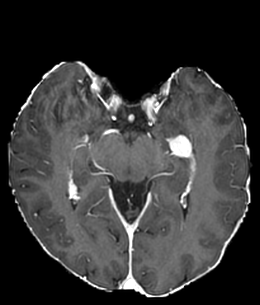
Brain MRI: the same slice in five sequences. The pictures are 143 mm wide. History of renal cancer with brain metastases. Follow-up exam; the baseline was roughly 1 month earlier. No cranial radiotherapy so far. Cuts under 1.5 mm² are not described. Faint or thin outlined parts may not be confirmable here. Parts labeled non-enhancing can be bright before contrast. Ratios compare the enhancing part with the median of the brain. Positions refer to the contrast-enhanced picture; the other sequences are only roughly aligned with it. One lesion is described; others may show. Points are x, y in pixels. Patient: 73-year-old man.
Post-contrast T1-weighted image.
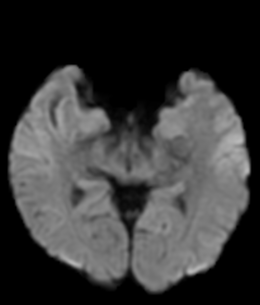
Diffusion-weighted image.
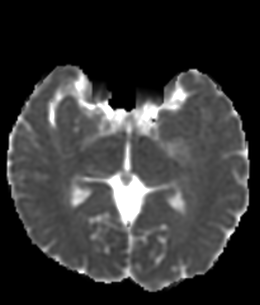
ADC map.
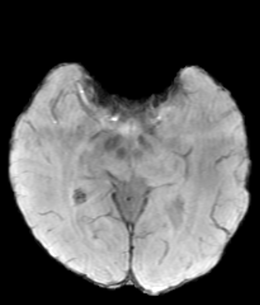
Susceptibility-weighted image.
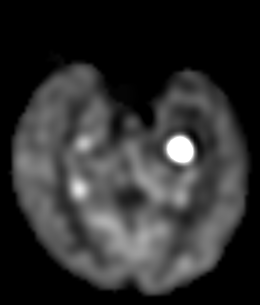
Arterial spin labeling perfusion image.
Findings: In the left cerebral hemisphere there is an enhancing metastasis, 17 × 13 mm. Position: (180, 146). The ADC of the enhancing part is about 1.4 times that of brain. There is no marked susceptibility signal loss in it. The ASL signal of the enhancing part is about 7.7 times that of brain.